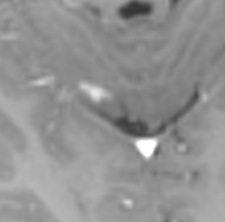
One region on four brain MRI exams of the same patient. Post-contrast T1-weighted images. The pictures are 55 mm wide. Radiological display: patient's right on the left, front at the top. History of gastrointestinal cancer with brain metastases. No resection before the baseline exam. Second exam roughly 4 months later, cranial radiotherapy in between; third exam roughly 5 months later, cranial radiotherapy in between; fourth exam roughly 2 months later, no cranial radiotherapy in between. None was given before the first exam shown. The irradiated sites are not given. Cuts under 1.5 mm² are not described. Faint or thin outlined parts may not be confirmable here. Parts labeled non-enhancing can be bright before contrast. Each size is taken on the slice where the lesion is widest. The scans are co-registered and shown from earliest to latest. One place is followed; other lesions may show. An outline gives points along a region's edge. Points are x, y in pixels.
First exam: 10 × 5 mm, 0.15 mL, outline 77,79 88,79 94,85 107,88 110,97 93,100 75,94 74,81.
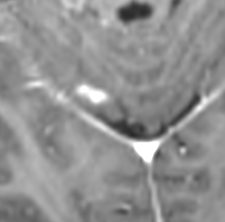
Second exam: 9 × 5 mm, 0.14 mL, outline 79,85 104,88 112,99 96,106 90,98 74,93.
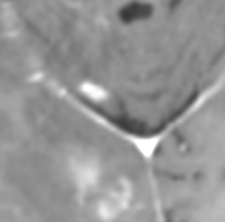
Third exam: 8 × 5 mm, 0.09 mL, outline 85,82 103,87 104,103 93,103 75,92 76,85.
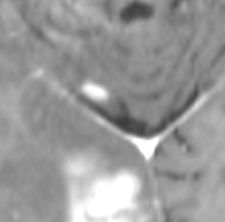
Fourth exam: 8 × 6 mm, 0.14 mL, outline 85,82 101,85 109,94 108,102 103,103 99,110 79,97 79,88.
{"lesion": "lesion near the tentorium on the right", "second exam": "measures 9 mm, previously 10 mm (volume 0.15 to 0.14 mL)", "third exam": "measures 8 mm against 9 mm before (volume 0.14 to 0.09 mL)", "fourth exam": "measures 8 mm against 8 mm before (volume 0.09 to 0.14 mL)"}